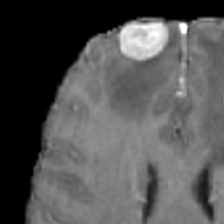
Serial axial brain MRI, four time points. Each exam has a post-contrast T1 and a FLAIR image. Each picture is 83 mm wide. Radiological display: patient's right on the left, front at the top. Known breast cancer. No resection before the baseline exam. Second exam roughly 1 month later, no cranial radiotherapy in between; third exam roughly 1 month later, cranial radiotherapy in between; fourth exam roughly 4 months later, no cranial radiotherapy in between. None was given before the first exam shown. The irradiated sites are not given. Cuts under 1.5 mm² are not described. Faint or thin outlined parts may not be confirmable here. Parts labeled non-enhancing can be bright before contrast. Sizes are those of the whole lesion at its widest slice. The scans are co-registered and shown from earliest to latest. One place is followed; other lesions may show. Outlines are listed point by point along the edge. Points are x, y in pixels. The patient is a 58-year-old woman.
First exam: 20 × 16 mm, 2.9 mL, outline (152, 18) (167, 24) (167, 47) (161, 54) (143, 61) (122, 54) (119, 47) (121, 28) (127, 22).
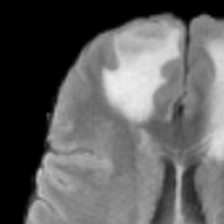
First exam, FLAIR: edema 39 × 25 mm at this level, 17 mL in all.
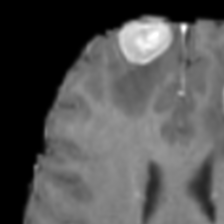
Second exam: 22 × 18 mm, 3.8 mL, outline (141, 18) (163, 18) (173, 27) (168, 52) (143, 69) (125, 60) (116, 39) (121, 26).
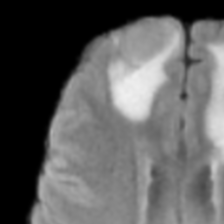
Second exam, FLAIR: edema 40 × 22 mm at this level, 17 mL in all.
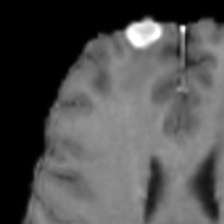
Third exam: 15 × 12 mm, 1.1 mL, outline (145, 18) (156, 20) (164, 26) (164, 37) (146, 51) (135, 51) (126, 42) (124, 32) (127, 26) (138, 24).
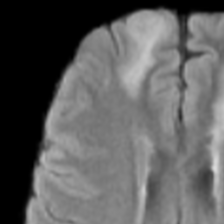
Third exam, FLAIR: edema 24 × 10 mm at this level, 3.2 mL in all.
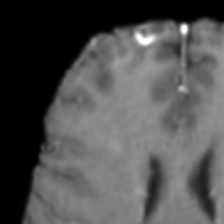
Fourth exam: 10 × 10 mm, 0.40 mL, outline (148, 20) (155, 27) (157, 39) (149, 45) (138, 45) (132, 39) (132, 31) (138, 24) (143, 24).
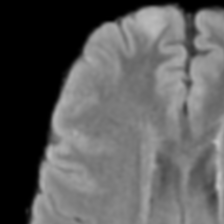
Fourth exam, FLAIR: edema 9 × 7 mm at this level, 0.40 mL in all.
The images follow a lesion in the right frontal lobe. On the second exam, it measures 22 mm against 20 mm before (volume 2.9 to 3.8 mL). On the third exam, it decreased from 22 to 15 mm (volume 3.8 to 1.1 mL). On the fourth exam, it decreased from 15 to 10 mm. Over the same time the edema decreased from 17 to 0.40 mL.